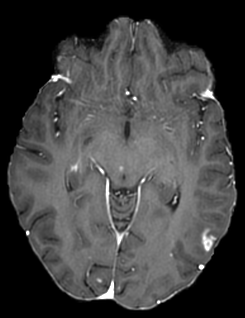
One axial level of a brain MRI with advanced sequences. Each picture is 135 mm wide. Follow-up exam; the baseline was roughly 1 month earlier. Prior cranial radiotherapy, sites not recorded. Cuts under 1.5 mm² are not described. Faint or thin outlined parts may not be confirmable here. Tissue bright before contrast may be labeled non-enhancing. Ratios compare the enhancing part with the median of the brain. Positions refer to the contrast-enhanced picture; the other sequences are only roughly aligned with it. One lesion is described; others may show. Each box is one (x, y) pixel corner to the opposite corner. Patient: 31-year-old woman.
Contrast-enhanced T1-weighted image.
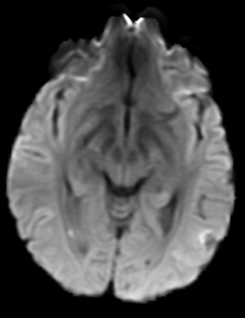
Diffusion-weighted image.
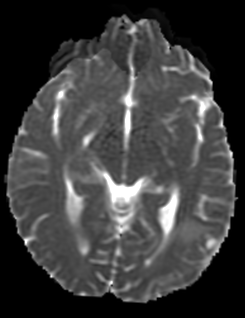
ADC map.
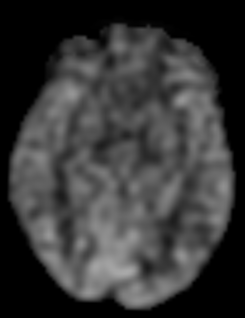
ASL perfusion image.
An enhancing metastasis in the left temporoparietal region measures 13 × 9 mm. Position: box (201, 228) to (217, 252). The ADC of the enhancing part is about 1.3 times that of brain. The ASL signal of the enhancing part is about 0.8 times that of brain.